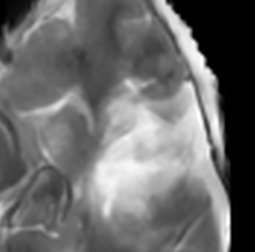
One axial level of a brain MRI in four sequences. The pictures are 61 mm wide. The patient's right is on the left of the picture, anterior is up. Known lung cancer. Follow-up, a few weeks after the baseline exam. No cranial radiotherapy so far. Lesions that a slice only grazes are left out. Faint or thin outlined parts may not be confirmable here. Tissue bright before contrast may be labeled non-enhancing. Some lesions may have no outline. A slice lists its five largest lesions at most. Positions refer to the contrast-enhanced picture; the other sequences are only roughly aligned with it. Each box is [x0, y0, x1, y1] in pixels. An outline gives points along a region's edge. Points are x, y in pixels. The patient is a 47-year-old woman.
T2-weighted image.
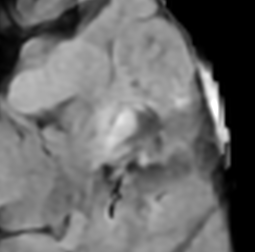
T2 FLAIR image.
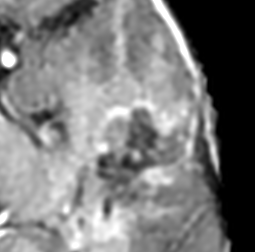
T1-weighted post-gadolinium image.
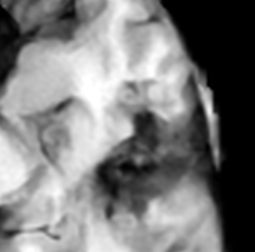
Pre-contrast T1-weighted image.
Postoperative cavity in the left temporal lobe, 23 × 18 mm. Position: parts at box [95, 107, 173, 198] and box [101, 198, 111, 221] and box [192, 119, 210, 165]. Enhancement along the surgical cavity, 24 × 12 mm in three parts, lies in the left cerebral hemisphere. Position: parts at box [95, 142, 110, 152] and outline 140,98 155,104 157,112 136,108 130,119 118,120 109,134 99,136 102,119 113,105 132,104 and box [157, 113, 175, 134]. There is enhancing tissue at the cavity margin in the left temporal lobe, measuring 22 × 9 mm in two parts. Location in the picture: parts at box [95, 207, 124, 239] and box [154, 168, 172, 184].